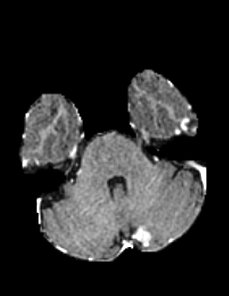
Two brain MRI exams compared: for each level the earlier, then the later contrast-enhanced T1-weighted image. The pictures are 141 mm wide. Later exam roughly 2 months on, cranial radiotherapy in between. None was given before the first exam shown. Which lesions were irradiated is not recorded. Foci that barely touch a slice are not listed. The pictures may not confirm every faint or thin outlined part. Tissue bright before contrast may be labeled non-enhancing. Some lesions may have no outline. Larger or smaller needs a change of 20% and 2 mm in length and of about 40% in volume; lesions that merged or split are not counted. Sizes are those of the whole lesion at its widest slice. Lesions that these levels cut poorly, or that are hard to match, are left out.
Level 1, earlier: lesion over the left temporal region, 14 mm.
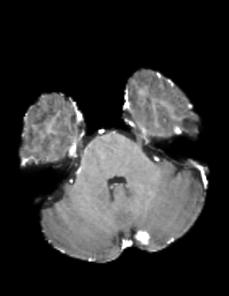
Level 1, later: the lesion over the left temporal region is replaced by an outlined resection cavity.
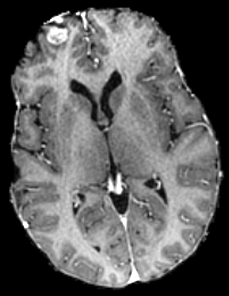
Level 2, earlier: lesion in the right frontal lobe, 23 mm.
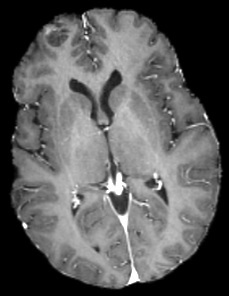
Level 2, later: the lesion in the right frontal lobe measures 21 mm, previously 23 mm (volume 1.6 to 2.1 mL).
Among the lesions described: one replaced by a cavity.